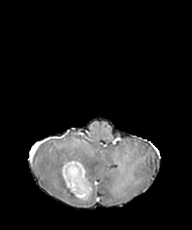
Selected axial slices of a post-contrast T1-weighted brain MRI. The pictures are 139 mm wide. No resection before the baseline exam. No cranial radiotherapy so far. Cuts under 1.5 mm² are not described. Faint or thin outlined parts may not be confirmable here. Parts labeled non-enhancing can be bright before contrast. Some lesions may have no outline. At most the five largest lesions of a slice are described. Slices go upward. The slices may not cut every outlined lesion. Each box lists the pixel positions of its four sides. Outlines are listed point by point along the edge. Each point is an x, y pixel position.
Slice 1: Enhancing metastasis in the right cerebellar hemisphere, 32 × 19 mm, box left=61, top=161, right=93, bottom=201.
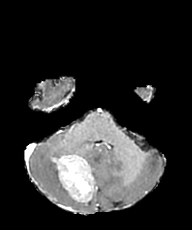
Slice 2: Enhancing lesion in the right cerebellar hemisphere, 42 × 27 mm, box left=52, top=155, right=97, bottom=204.
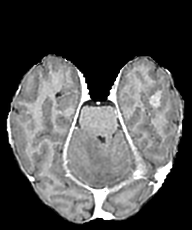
Slice 3: Enhancing lesion in the left temporal lobe, 14 × 9 mm, box left=149, top=90, right=162, bottom=108.
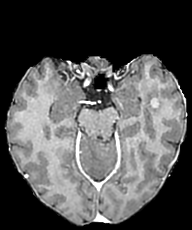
Slice 4: Enhancing metastasis in the left temporal lobe, 9 × 7 mm, box left=150, top=97, right=159, bottom=109.
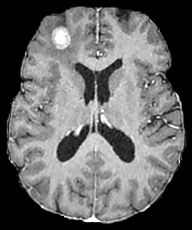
Slice 5: Enhancing lesion in the right frontal lobe, 17 × 16 mm, box left=52, top=26, right=71, bottom=49.
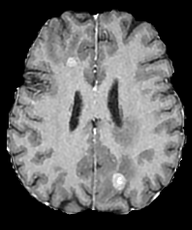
Slice 6: Enhancing lesion in the right frontal lobe, 8 × 8 mm, box left=67, top=58, right=77, bottom=68; metastatic lesion in the left parietal lobe, 14 × 12 mm, box left=111, top=173, right=126, bottom=191.
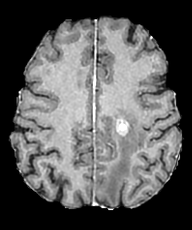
Slice 7: Metastatic lesion in the left frontoparietal region, 14 × 11 mm, box left=115, top=118, right=130, bottom=137.
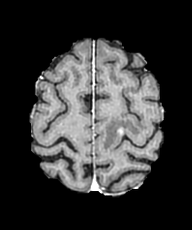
Slice 8: Enhancing metastasis in the left frontoparietal region, 6 × 6 mm, box left=117, top=127, right=125, bottom=135.
Number of metastases: six; total tumor volume 19 mL. The largest by volume lies in the right cerebellar hemisphere and measures 42 × 27 mm. Five lie above the tentorium and one below it.